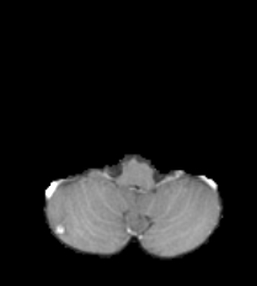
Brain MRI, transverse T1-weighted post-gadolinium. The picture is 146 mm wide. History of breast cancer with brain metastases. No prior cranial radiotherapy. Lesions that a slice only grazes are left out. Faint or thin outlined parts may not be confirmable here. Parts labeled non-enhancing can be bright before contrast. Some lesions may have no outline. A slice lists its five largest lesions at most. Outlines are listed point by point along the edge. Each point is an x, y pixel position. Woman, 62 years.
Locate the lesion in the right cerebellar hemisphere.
Outline 58,224 65,227 65,234 56,233.
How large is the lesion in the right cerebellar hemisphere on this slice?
About 6 × 6 mm.